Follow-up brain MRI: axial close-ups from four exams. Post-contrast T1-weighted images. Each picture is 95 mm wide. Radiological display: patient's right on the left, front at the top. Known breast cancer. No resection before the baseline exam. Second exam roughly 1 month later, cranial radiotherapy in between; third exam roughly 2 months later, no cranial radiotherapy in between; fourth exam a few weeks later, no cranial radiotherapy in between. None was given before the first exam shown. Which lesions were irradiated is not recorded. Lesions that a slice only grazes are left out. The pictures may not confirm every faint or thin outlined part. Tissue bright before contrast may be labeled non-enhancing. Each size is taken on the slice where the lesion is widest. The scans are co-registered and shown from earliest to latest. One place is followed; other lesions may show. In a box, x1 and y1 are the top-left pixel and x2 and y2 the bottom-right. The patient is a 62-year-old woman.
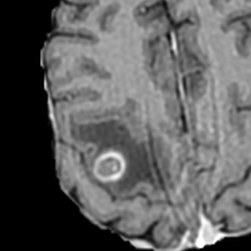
First exam: 16 × 14 mm, 1.4 mL, box x1=92 y1=148 x2=128 y2=185.
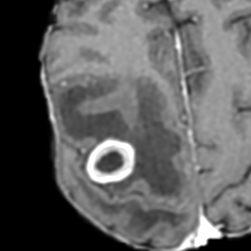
Second exam: 21 × 17 mm, 3.5 mL, box x1=87 y1=139 x2=137 y2=185.
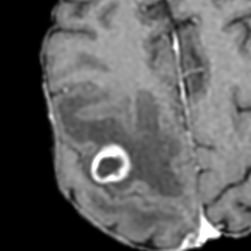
Third exam: 17 × 16 mm, 2.2 mL, box x1=90 y1=142 x2=133 y2=183.
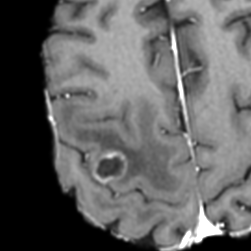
Fourth exam: 16 × 13 mm, 1.5 mL, faint, box x1=90 y1=150 x2=128 y2=185.
Findings: A lesion in the right frontoparietal region is followed. On the second exam, it is larger: 21 mm, previously 16 mm (volume 1.4 to 3.5 mL). On the third exam, it measures 17 mm, previously 21 mm (volume 3.5 to 2.2 mL). On the fourth exam, it measures 16 mm against 17 mm before (volume 2.2 to 1.5 mL).